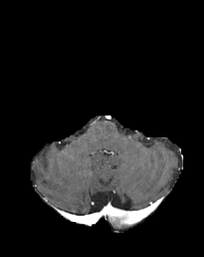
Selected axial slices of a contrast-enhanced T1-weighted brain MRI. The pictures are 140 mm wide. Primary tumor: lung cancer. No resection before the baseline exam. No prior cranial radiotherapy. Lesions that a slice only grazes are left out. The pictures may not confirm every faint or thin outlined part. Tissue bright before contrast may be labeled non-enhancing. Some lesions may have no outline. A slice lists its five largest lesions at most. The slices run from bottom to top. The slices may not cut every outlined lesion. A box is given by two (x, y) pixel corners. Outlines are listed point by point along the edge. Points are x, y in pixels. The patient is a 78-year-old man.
Slice 1: No metastasis recorded here.
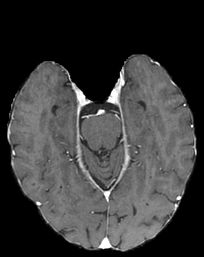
Slice 2: No metastasis is outlined at this level.
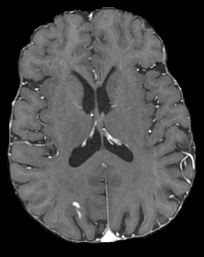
Slice 3: Enhancing metastasis in the right parieto-occipital region, 13 × 5 mm.
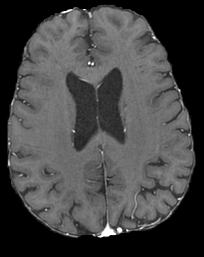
Slice 4: No lesion marked on this slice.
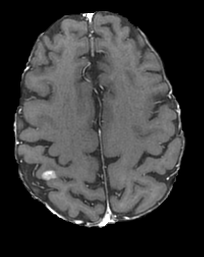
Slice 5: Enhancing lesion in the right parietal lobe, 11 × 8 mm.
{"metastases": "2, total 0.56 mL", "largest by volume": "11 × 8 mm in the right parietal lobe"}